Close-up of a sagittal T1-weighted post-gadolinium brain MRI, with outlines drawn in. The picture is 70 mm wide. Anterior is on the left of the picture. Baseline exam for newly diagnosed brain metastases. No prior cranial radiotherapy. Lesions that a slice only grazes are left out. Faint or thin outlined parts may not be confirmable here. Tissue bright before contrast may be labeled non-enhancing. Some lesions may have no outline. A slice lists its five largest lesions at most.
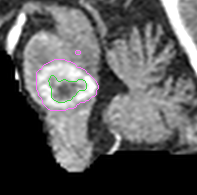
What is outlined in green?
The non-enhancing core, 14 × 10 mm.
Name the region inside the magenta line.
An enhancing metastasis, 24 × 22 mm in two parts, lies in the brainstem. Its center does not enhance.